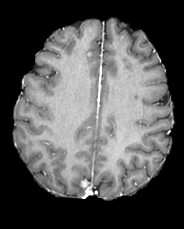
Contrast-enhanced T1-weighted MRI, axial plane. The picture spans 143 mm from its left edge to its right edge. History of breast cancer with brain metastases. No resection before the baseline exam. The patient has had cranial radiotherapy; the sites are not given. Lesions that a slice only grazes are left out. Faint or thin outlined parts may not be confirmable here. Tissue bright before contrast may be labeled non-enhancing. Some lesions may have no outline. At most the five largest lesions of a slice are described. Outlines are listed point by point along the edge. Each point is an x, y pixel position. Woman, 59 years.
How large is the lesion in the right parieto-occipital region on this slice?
About 8 × 7 mm.
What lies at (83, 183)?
There is an enhancing metastasis in the right parieto-occipital region, measuring 8 × 7 mm.